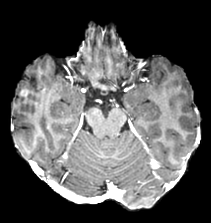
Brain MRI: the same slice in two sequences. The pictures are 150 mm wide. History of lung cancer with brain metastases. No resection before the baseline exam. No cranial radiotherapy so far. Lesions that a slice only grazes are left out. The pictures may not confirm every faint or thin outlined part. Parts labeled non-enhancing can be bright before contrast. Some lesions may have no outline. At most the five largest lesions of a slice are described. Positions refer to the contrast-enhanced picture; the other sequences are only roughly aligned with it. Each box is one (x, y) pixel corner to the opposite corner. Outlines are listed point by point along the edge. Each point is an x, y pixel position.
Contrast-enhanced T1-weighted image.
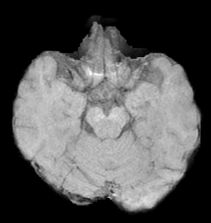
Unenhanced T1-weighted image.
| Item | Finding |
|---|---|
| Lesions on this slice | 2 |
| Lesion 1 | enhancing metastasis in the right temporal lobe, 7 × 6 mm; outline 23,88 30,90 27,98 19,96 |
| Lesion 2 | enhancing metastasis in the right temporal lobe, 4 mm; box (46, 125) to (49, 130) |